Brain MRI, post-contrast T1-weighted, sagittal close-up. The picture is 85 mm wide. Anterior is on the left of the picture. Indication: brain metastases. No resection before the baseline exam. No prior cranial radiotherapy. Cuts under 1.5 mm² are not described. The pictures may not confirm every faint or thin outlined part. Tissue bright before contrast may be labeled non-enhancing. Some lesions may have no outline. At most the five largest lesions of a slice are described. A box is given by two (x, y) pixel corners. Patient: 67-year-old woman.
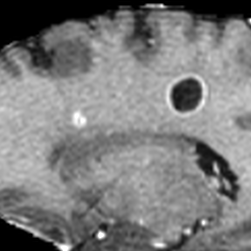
In the right frontal lobe there is a metastasis, 6 × 6 mm. In the picture: box (72, 111)-(87, 128). A faint lesion in the right frontoparietal region measures 17 × 15 mm. Position: box (163, 74)-(209, 118).